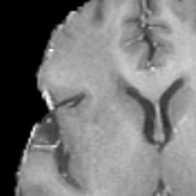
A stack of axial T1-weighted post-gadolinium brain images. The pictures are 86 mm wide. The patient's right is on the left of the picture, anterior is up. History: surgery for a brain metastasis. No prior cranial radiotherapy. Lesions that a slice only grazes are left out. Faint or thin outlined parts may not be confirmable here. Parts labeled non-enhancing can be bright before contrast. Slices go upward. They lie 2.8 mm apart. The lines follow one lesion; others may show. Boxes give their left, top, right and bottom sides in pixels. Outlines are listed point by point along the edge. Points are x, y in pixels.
Slice 1: the lesion has no outline here.
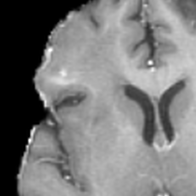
Slice 2: 9 × 4 mm, box left=51, top=78, right=72, bottom=88.
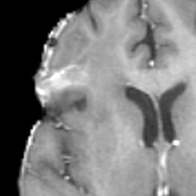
Slice 3: 7 × 2 mm, box left=69, top=83, right=85, bottom=88.
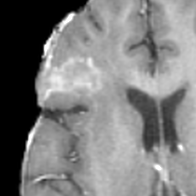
Slice 4: 27 × 20 mm in two parts, parts at outline (98, 80) (102, 83) (102, 89) (95, 96) (87, 96) (85, 90) (78, 89) (72, 91) (70, 94) (53, 94) (46, 99) (44, 97) (45, 89) (53, 88) (57, 84) (61, 84) (65, 88) (82, 88) (89, 83) (96, 84) and box left=86, top=57, right=93, bottom=67.
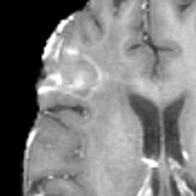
Slice 5: 30 × 27 mm in two parts, parts at outline (92, 62) (102, 69) (104, 76) (101, 90) (97, 91) (92, 99) (79, 101) (74, 99) (71, 94) (62, 94) (60, 91) (49, 91) (47, 95) (40, 96) (39, 89) (47, 77) (70, 88) (82, 88) (86, 84) (96, 84) (100, 75), with a gap at outline (79, 89) (89, 90) (89, 95) (80, 96) (77, 90) and box left=52, top=44, right=80, bottom=61.
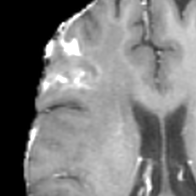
Slice 6: 27 × 24 mm in three parts, parts at outline (47, 73) (54, 78) (61, 79) (68, 84) (89, 84) (91, 89) (89, 91) (66, 90) (61, 85) (58, 84) (55, 88) (49, 88) (42, 91) (41, 81) (46, 77) and box left=59, top=40, right=82, bottom=57 and box left=69, top=68, right=81, bottom=73.
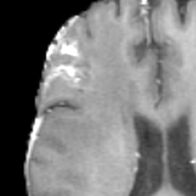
Slice 7: 22 mm long and up to 6 mm thick, box left=48, top=40, right=82, bottom=88.
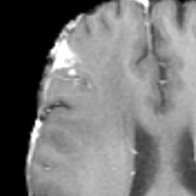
Slice 8: 17 × 16 mm, box left=48, top=40, right=82, bottom=77.
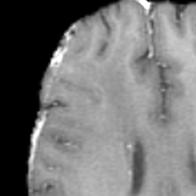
Slice 9: the lesion has no outline here.
Findings: The images show enhancement along the surgical cavity in the right frontal lobe. It extends over 30 mm in the axial plane and 21 mm in height; volume 2.2 mL.